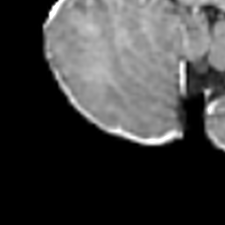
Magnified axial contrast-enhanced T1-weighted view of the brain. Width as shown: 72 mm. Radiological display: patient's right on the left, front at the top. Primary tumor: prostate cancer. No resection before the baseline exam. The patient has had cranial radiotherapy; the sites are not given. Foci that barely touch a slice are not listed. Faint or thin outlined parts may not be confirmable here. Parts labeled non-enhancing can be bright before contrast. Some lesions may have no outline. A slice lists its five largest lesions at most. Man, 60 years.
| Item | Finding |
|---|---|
| Lesion 1 | plaque-like enhancing deposit over the right cerebellar hemisphere, 44 mm long and up to 3 mm thick |
| Lesion 2 | plaque-like enhancing deposit over the left cerebellar hemisphere, 8 × 4 mm in the part shown |